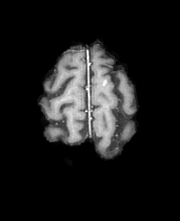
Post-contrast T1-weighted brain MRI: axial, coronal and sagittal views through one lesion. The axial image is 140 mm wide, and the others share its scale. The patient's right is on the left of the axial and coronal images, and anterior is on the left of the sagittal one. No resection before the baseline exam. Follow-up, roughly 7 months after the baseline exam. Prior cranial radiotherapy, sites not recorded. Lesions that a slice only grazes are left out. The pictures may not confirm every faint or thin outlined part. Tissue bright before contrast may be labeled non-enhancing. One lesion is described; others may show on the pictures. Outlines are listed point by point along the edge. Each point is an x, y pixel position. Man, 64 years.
Axial: 6 × 4 mm, outline 105,79 107,79 107,85 103,86 102,84 103,80.
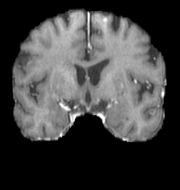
Coronal: 5 × 4 mm, outline 103,17 107,17 107,23 103,22.
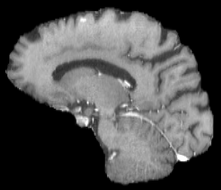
Sagittal: 6 × 6 mm, outline 80,17 85,17 86,22 80,23.
{"lesion": "enhancing nodule in the left frontal lobe", "size": "6 × 4 mm axial, 4 mm high, 0.05 mL"}